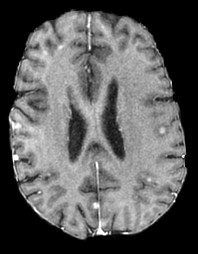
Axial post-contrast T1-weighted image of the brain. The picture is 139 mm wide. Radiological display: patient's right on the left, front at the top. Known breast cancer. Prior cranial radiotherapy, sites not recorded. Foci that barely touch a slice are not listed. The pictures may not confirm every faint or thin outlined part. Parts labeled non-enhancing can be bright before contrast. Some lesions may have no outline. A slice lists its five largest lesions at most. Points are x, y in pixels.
Findings: Enhancing tissue at the cavity margin over the right frontoparietal region measures 9 × 7 mm. Position: (14, 125). A metastasis, 5 mm, lies in the right frontal lobe. In the picture: (60, 47). An enhancing metastasis in the paramedian parietal region measures 6 × 5 mm. Position: (95, 205). In the paramedian parieto-occipital region there is an enhancing lesion, 5 × 5 mm. Position: (103, 222). In the left frontoparietal region there is an enhancing lesion, 5 × 5 mm. In the picture: (162, 129).
Impression: Multiple brain metastases.